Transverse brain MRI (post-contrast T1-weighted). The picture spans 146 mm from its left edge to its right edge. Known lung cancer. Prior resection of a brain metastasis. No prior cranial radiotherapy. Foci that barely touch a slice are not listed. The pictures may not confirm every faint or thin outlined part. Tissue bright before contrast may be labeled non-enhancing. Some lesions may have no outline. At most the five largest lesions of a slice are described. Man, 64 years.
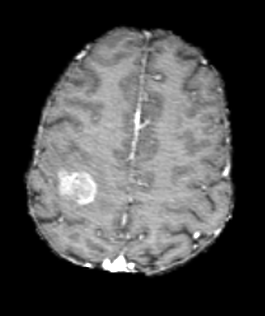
Findings: There is a metastasis in the right frontoparietal region, measuring 26 × 23 mm. It has a part labeled non-enhancing.
Impression: Lesion in the right frontoparietal region.